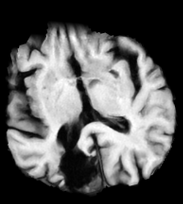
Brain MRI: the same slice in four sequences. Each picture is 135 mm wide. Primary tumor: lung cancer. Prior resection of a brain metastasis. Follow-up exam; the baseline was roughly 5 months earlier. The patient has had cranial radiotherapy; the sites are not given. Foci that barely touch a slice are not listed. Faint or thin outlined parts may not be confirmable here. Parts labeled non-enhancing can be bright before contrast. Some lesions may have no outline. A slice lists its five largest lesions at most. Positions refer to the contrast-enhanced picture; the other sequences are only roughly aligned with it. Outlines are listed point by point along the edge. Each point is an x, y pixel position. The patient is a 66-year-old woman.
Pre-contrast T1-weighted image.
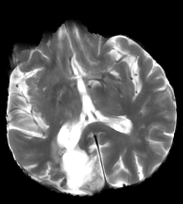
T2-weighted image.
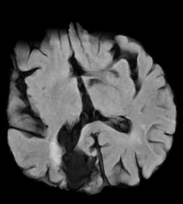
T2 FLAIR image.
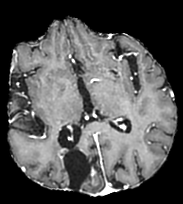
Contrast-enhanced T1-weighted image.
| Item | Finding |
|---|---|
| Cavity | in the right parieto-occipital region, 36 × 26 mm, edema 21 × 9 mm; outline 69,148 81,149 96,163 96,168 91,170 92,182 83,189 81,195 73,195 69,192 67,178 61,168 64,150 68,149 68,151 |
| Lesion 1 | enhancing tissue at the cavity margin in the right parieto-occipital region, 37 × 11 mm in two parts, touched by the same edema; parts at outline 61,148 65,148 64,151 66,152 63,160 58,156 58,152 and outline 93,168 97,172 97,175 94,177 94,179 97,182 96,185 92,184 92,179 91,178 91,169 |